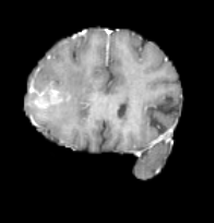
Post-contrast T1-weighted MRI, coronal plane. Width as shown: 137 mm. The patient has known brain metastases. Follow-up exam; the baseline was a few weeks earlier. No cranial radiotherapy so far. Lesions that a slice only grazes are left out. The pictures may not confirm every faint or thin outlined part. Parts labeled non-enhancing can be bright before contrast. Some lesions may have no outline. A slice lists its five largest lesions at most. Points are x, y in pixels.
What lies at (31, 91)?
Enhancing tissue at the cavity margin, 28 × 18 mm in four parts, lies in the right frontal lobe.